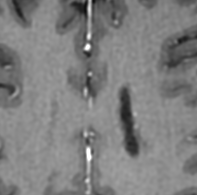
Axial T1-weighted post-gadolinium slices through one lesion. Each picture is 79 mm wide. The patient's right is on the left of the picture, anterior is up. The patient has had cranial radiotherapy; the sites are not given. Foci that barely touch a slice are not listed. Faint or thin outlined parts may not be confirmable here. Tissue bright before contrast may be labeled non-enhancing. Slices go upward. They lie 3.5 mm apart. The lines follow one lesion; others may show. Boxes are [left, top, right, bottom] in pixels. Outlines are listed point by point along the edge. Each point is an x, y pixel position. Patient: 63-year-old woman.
Slice 1: the lesion has no outline here.
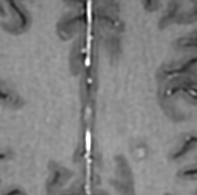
Slice 2: 4 mm, faint, box [135, 149, 144, 156].
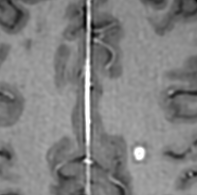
Slice 3: 7 × 6 mm, outline 134,145 147,148 146,161 133,158.
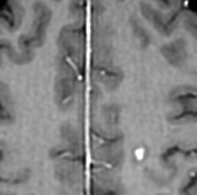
Slice 4: 6 × 5 mm, outline 138,147 143,147 146,150 143,160 135,159 134,151.
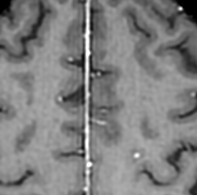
Slice 5: 3 mm, box [133, 152, 141, 160].
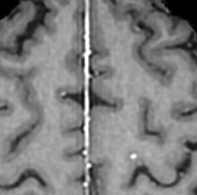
Slice 6: 3 mm, box [130, 153, 137, 160].
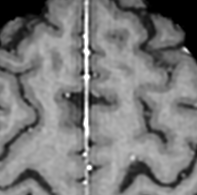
Slice 7: 3 mm, faint, box [130, 154, 135, 160].
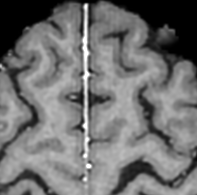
Slice 8: the lesion has no outline here.
The images show an enhancing nodule in the left frontoparietal region. It measures 7 × 6 mm in the axial plane and 19 mm in total height, with a volume of 0.25 mL.